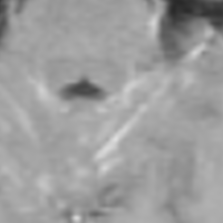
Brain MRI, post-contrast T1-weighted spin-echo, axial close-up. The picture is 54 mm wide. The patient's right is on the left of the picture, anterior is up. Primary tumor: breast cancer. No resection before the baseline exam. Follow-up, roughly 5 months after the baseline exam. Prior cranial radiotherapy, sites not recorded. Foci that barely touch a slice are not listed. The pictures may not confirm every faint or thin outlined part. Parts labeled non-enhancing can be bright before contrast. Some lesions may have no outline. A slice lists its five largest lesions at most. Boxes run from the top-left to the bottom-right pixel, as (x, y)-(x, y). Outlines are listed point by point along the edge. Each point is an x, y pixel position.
A poorly enhancing lesion in the right cerebellar hemisphere measures 15 × 7 mm in two parts. Position: parts at outline (16, 100) (22, 101) (23, 107) (31, 113) (31, 135) (37, 140) (39, 154) (28, 146) (28, 132) (13, 115) and box (51, 132)-(60, 145). In the posterior fossa, near the midline there is a lesion, 15 × 5 mm in two parts. It is faint on this slice. In the picture: parts at box (51, 92)-(72, 112) and box (100, 103)-(109, 112). In the left cerebellar hemisphere there is a poorly enhancing lesion, 15 × 7 mm. In the picture: outline (136, 114) (137, 121) (130, 126) (123, 146) (115, 153) (115, 166) (107, 167) (105, 157) (94, 152) (100, 144) (100, 134) (121, 129). A faint lesion, 3 mm in the part shown, lies on the left. In the picture: box (155, 0)-(166, 8).